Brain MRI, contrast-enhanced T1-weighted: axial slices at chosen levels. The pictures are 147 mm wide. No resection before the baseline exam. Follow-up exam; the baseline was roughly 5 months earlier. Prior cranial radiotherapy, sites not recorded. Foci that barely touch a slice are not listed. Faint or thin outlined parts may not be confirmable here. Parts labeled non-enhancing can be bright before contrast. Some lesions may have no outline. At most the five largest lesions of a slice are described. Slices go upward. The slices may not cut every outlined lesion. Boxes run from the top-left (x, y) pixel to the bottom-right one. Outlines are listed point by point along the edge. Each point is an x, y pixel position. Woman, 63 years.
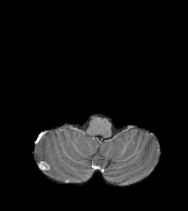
Slice 1: Enhancing nodule in the right cerebellar hemisphere, 10 × 9 mm, box (38, 161) to (50, 172).
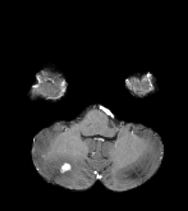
Slice 2: Faint lesion in the right cerebellar hemisphere, 2 mm, box (43, 155) to (45, 157); enhancing metastasis in the right cerebellar hemisphere, 11 × 8 mm, box (60, 163) to (72, 173).
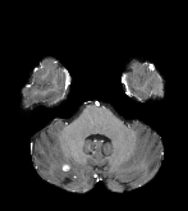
Slice 3: Metastasis in the right cerebellar hemisphere, 8 × 8 mm, box (62, 164) to (71, 172); enhancing lesion in the right cerebellar hemisphere, 3 mm, box (73, 175) to (77, 179).
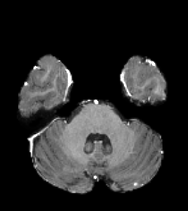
Slice 4: Enhancing nodule in the left cerebellar hemisphere, 4 mm, box (133, 182) to (138, 187).
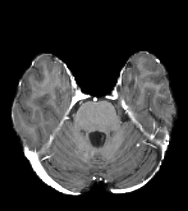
Slice 5: Metastasis in the left posterior fossa, 4 mm, box (136, 143) to (140, 148).
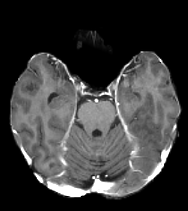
Slice 6: Enhancing metastasis near the tentorium on the right, 4 mm, box (63, 147) to (68, 151).
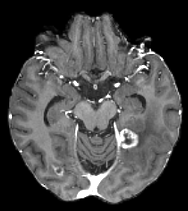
Slice 7: Metastatic lesion in the right temporo-occipital region, 12 × 8 mm, box (51, 164) to (64, 176); enhancing lesion near the tentorium on the left, 18 × 18 mm, box (118, 128) to (138, 149).
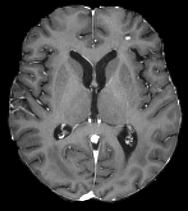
Slice 8: Enhancing metastasis in the left frontal lobe, 5 × 5 mm, box (125, 36) to (131, 40).
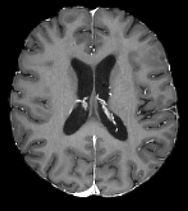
Slice 9: Lesion in the right frontal lobe, 5 mm, box (71, 42) to (76, 46).
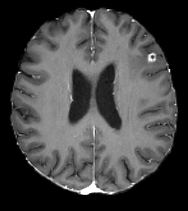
Slice 10: Enhancing nodule in the left frontal lobe, 10 × 9 mm, box (147, 53) to (157, 63).
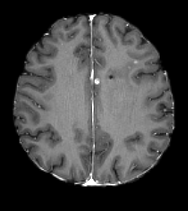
Slice 11: Enhancing metastasis near the midline, 6 × 5 mm, box (95, 78) to (100, 84); faint lesion in the left frontal lobe, 2 mm, box (128, 66) to (131, 69); metastasis in the left frontal lobe, 4 mm, box (134, 60) to (138, 64).
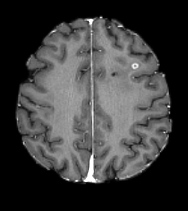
Slice 12: Enhancing nodule in the left frontal lobe, 7 × 6 mm, box (131, 62) to (139, 69).
Outlined metastases on these slices: 15. The largest by volume, 18 × 18 mm, is near the tentorium on the left.